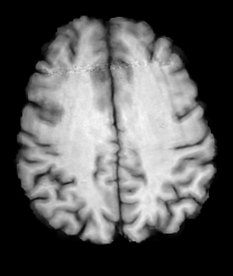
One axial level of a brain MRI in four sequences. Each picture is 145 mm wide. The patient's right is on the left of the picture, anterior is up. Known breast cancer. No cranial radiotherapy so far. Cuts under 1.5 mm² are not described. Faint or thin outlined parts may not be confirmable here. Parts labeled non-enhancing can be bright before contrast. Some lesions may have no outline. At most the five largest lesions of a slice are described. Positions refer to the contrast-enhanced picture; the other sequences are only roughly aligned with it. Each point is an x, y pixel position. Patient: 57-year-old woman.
Unenhanced T1-weighted image.
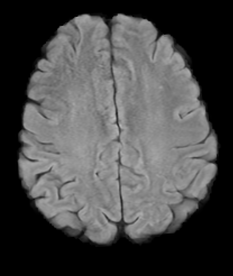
FLAIR image.
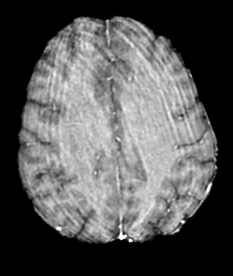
Contrast-enhanced T1-weighted image.
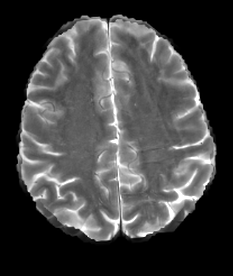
T2-weighted image.
In the right parietal region there is a lesion, 7 × 2 mm in two parts. Its enhancement is faint at this level. No surrounding edema is seen on this slice. Location in the picture: parts at (38, 213) and (42, 216). A thin, surface-based enhancing metastasis over the left parieto-occipital region measures 3 mm. In the picture: (177, 230).